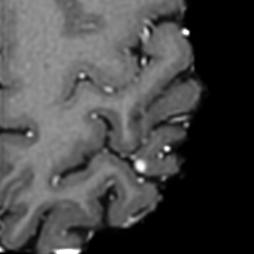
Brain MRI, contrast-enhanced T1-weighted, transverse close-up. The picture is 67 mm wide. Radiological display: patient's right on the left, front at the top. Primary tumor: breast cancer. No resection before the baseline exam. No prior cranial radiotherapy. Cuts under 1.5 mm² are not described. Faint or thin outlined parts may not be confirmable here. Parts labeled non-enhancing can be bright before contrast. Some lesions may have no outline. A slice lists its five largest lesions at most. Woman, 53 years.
A metastasis in the left parietal lobe measures 4 mm.